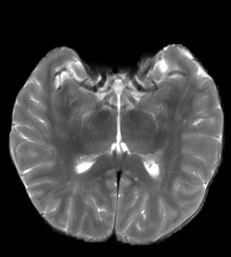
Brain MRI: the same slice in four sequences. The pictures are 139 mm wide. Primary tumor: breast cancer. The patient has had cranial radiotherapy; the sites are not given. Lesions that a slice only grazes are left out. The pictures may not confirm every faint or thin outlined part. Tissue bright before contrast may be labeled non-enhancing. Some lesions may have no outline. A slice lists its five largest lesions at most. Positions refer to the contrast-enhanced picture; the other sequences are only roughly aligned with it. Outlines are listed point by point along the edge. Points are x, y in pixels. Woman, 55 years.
T2-weighted image.
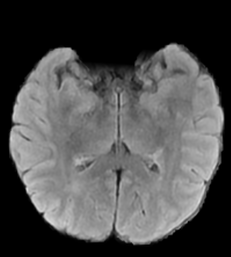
FLAIR image.
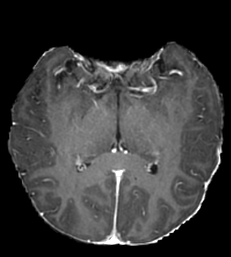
Post-contrast T1-weighted image.
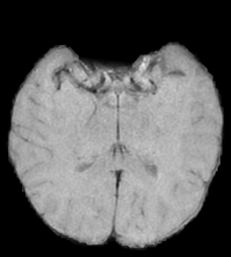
Pre-contrast T1-weighted image.
Four metastases lie at this level. A sheet-like enhancing lesion over the right parieto-occipital region measures 40 mm long and up to 2 mm thick. It is faint on this slice. In the picture: outline 32,203 36,203 40,212 51,223 64,232 68,234 73,234 79,238 82,238 85,242 71,238 55,230 39,215. A plaque-like enhancing deposit over the right frontotemporal region measures 17 mm long and up to 2 mm thick. In the picture: (50, 50). A thin, surface-based enhancing metastasis, 18 × 6 mm, lies over the paramedian frontal region. Location in the picture: outline 98,62 106,64 112,68 115,68 119,64 124,64 127,66 127,69 123,72 108,72 107,70 98,66 97,65. A thin, surface-based enhancing metastasis, 77 mm from end to end in two parts, lies over the left cerebral hemisphere. Location in the picture: parts at outline 160,237 163,237 162,240 159,240 157,242 155,242 154,243 150,243 148,245 143,245 142,246 129,246 129,243 136,243 139,245 144,242 150,242 151,241 153,241 and outline 220,157 221,163 218,166 218,169 214,174 213,178 208,186 208,189 205,193 205,200 203,202 199,211 187,222 182,224 179,229 165,237 164,235 169,232 173,227 176,227 181,221 187,218 199,204 199,201 203,195 204,182 207,180 211,175 211,173 215,169 215,166 218,162.